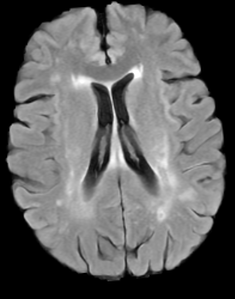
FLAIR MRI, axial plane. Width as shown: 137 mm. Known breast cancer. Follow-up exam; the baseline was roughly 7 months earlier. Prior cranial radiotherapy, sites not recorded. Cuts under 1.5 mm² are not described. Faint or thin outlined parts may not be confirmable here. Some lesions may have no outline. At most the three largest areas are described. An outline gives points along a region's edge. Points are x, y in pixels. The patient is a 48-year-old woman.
Findings: Bright signal of 9 × 8 mm, edema or treatment change, lies around a 4 mm lesion in the left parietal lobe. Extent of the bright signal: outline (159, 207) (165, 207) (168, 213) (168, 217) (161, 222) (155, 217).
Impression: Perilesional edema.